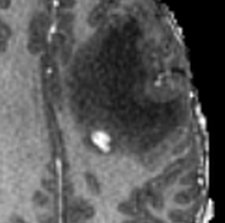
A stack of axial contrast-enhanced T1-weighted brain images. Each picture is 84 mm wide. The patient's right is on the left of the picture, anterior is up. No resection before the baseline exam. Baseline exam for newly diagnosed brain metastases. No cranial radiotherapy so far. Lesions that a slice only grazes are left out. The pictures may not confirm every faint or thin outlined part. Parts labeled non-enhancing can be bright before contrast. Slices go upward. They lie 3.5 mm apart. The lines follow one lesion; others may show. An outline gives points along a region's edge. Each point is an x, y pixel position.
Slice 1: the lesion has no outline here.
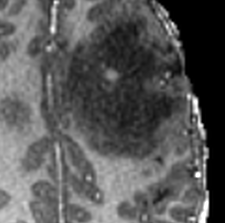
Slice 2: 8 × 6 mm, outline (107, 67) (123, 73) (115, 84) (107, 82) (103, 77) (103, 72).
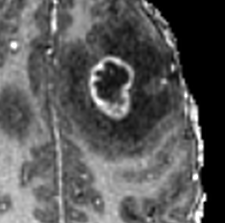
Slice 3: 25 × 19 mm, with a non-enhancing core, outline (104, 57) (119, 57) (134, 67) (131, 109) (121, 121) (106, 117) (87, 93) (87, 74).
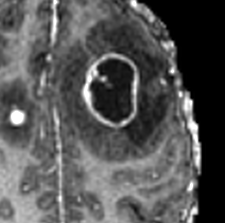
Slice 4: 29 × 24 mm, with a non-enhancing core, outline (107, 52) (123, 54) (140, 71) (140, 102) (128, 127) (105, 127) (88, 114) (80, 96) (88, 67).
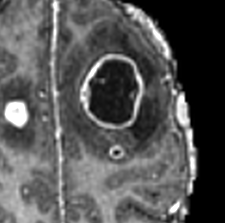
Slice 5: 29 × 25 mm, with a non-enhancing core, outline (105, 53) (135, 59) (143, 73) (141, 113) (124, 130) (100, 128) (79, 102) (86, 72).
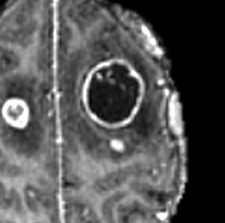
Slice 6: 28 × 24 mm, with a non-enhancing core, outline (112, 56) (129, 59) (145, 83) (141, 113) (120, 130) (93, 124) (79, 98) (86, 72).
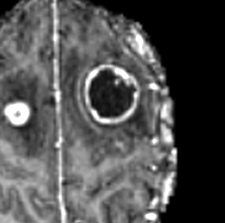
Slice 7: 23 × 22 mm, with a non-enhancing core, outline (99, 64) (123, 67) (141, 83) (141, 102) (123, 124) (99, 124) (86, 112) (84, 79).
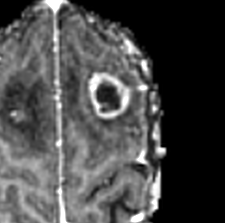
Slice 8: 19 × 17 mm, with a non-enhancing core, outline (100, 70) (116, 72) (131, 87) (131, 107) (110, 121) (93, 115) (87, 97) (87, 80).
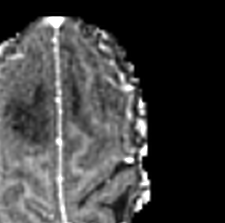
Slice 9: the lesion has no outline here.
The images show a largely non-enhancing metastasis in the left frontal lobe. Overall size: 29 × 25 mm axially, 27 mm craniocaudally; volume 8.6 mL. The non-enhancing core makes up 55% of its volume.